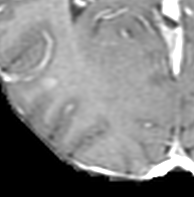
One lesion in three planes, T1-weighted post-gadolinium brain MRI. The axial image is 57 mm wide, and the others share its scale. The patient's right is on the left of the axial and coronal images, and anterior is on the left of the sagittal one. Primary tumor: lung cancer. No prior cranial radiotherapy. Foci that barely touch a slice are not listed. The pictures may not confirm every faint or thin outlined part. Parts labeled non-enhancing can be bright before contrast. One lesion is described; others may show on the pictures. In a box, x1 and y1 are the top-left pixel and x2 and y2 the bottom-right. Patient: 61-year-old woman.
Axial: 6 × 4 mm, faint, box x1=38 y1=78 x2=57 y2=90.
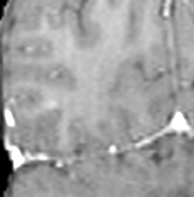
Coronal: 6 × 4 mm, faint, box x1=39 y1=95 x2=57 y2=110.
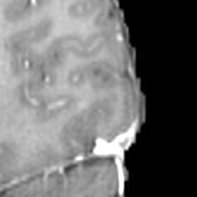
Sagittal: 5 mm, faint, box x1=78 y1=95 x2=90 y2=110.
Findings: The images show a lesion in the right occipital lobe. Overall size: 6 × 4 mm axially, 4 mm craniocaudally; volume 0.04 mL. The part labeled non-enhancing makes up 58% of its volume.